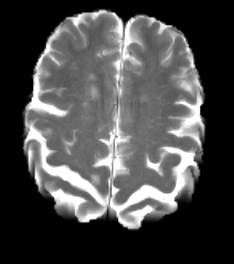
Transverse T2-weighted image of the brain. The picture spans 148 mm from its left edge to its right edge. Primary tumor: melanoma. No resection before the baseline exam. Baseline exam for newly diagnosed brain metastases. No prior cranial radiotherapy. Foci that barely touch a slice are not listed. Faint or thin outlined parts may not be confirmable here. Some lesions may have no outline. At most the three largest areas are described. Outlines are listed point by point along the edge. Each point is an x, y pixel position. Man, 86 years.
An area of bright signal 11 × 8 mm across, in keeping with edema, touches no outlined lesion on this slice. Extent of the bright signal: outline (91, 172) (97, 172) (101, 177) (101, 184) (97, 188) (89, 184) (89, 175).